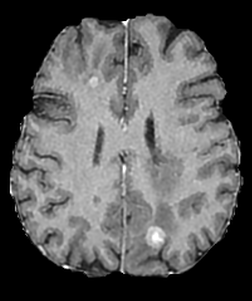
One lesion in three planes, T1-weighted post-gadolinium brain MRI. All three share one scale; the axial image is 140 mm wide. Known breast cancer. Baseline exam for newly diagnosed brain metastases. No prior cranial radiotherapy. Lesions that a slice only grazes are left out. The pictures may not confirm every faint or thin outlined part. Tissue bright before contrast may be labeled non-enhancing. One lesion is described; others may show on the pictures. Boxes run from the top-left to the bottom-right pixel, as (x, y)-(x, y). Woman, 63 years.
Axial: 14 × 12 mm, box (145, 226)-(166, 249).
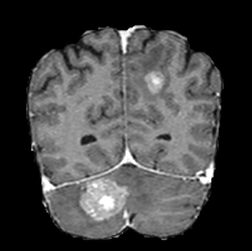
Coronal: 13 × 12 mm, box (144, 71)-(165, 94).
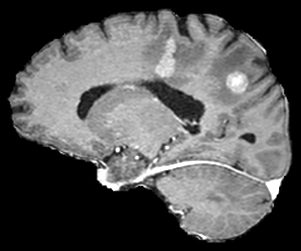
Sagittal: 14 × 12 mm, box (226, 71)-(249, 94).
There is an enhancing metastasis in the left parietal lobe. It measures 14 × 12 mm in the axial plane and 13 mm in total height, with a volume of 0.94 mL.